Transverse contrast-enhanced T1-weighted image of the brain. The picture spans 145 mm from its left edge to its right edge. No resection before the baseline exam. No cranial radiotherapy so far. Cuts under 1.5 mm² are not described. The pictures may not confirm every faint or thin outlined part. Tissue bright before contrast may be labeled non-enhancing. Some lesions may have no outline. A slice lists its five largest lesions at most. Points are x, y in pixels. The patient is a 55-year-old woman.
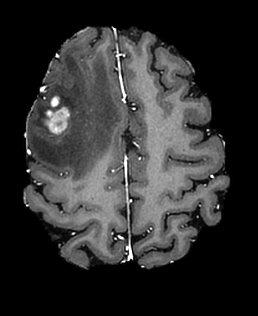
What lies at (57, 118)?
There is an enhancing metastasis in the right frontal lobe, measuring 22 × 14 mm. It is partly non-enhancing.
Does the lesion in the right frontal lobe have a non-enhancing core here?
Yes, a non-enhancing core is outlined in it.